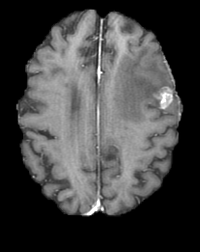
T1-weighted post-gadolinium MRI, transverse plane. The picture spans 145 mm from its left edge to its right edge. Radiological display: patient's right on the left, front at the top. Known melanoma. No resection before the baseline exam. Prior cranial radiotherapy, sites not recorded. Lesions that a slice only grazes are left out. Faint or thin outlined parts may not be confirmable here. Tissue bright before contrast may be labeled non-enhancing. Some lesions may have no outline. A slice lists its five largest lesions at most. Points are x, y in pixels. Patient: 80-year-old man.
Over the left frontal region there is a sheet-like enhancing lesion, 47 mm from end to end in three parts. Location in the picture: parts at (165, 97) and (166, 66) and (179, 104).